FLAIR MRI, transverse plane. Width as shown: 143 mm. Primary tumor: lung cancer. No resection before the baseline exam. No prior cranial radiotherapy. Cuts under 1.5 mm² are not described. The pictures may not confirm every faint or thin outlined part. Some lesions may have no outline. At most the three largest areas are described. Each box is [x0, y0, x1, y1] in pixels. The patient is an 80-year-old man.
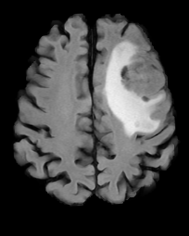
{"edema 1": "73 × 44 mm in the left frontal lobe; box [103, 41, 165, 136]"}